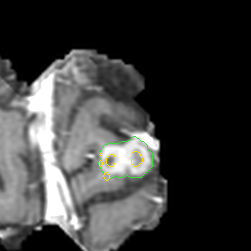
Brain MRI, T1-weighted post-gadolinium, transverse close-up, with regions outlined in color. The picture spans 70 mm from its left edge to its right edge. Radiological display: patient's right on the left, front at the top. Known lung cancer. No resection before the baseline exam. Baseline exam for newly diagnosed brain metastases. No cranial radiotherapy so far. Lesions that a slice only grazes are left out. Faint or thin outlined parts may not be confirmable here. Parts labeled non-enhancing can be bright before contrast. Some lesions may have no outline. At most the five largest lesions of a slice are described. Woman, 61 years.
Green: tumor; yellow: part labeled non-enhancing.
{"lesion 1": "enhancing lesion in the left frontoparietal region, 15 × 11 mm, with a part labeled non-enhancing"}